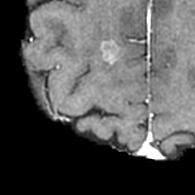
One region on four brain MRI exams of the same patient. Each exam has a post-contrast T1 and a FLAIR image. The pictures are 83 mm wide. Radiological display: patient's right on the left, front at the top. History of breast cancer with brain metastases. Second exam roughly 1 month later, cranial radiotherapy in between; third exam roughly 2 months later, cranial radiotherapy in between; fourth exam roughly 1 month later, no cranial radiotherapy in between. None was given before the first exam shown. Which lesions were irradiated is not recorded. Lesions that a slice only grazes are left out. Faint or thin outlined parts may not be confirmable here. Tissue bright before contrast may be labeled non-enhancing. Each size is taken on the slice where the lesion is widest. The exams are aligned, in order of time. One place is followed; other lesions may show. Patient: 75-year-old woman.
First exam: 11 × 8 mm, 0.48 mL.
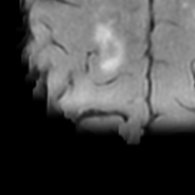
First exam, FLAIR: edema 22 × 14 mm at this level, 2.7 mL in all.
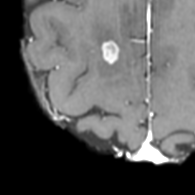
Second exam: 11 × 8 mm, 0.46 mL.
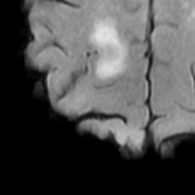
Second exam, FLAIR: edema 27 × 18 mm at this level, 5.7 mL in all.
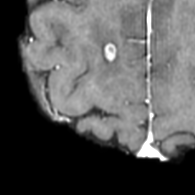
Third exam: 9 × 6 mm, 0.22 mL.
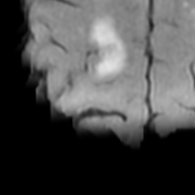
Third exam, FLAIR: edema 26 × 17 mm at this level, 5.7 mL in all.
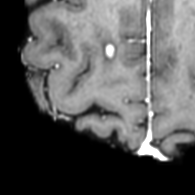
Fourth exam: 7 × 5 mm, 0.12 mL.
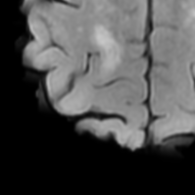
Fourth exam, FLAIR: edema 19 × 10 mm at this level, 1.6 mL in all.
{"lesion": "metastasis in the right frontal lobe", "second exam": "shows no clear change in size (11 mm, previously 11 mm)", "third exam": "is smaller: 9 mm, previously 11 mm (volume 0.46 to 0.22 mL)", "fourth exam": "measures 7 mm, previously 9 mm (volume 0.22 to 0.12 mL)", "edema": "decreased, 2.7 to 1.6 mL"}